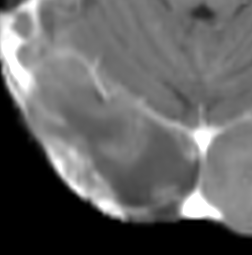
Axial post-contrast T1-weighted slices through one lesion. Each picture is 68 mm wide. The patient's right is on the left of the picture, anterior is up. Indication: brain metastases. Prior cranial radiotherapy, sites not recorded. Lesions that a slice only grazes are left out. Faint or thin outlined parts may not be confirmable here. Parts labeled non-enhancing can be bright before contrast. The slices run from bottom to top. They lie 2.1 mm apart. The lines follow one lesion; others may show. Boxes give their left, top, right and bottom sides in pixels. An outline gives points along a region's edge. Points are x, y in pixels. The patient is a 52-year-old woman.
Slice 1: the lesion has no outline here.
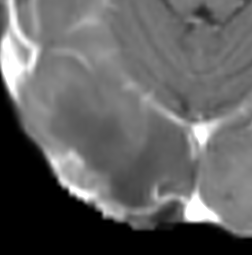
Slice 2: 6 × 3 mm, box left=68, top=186, right=85, bottom=199.
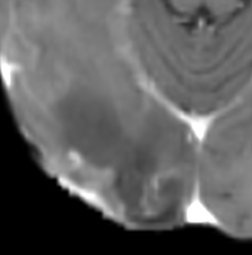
Slice 3: 9 × 4 mm, outline (63, 181) (66, 181) (69, 186) (87, 189) (90, 195) (90, 202) (80, 199) (74, 194) (70, 194) (67, 189) (63, 189) (61, 187).
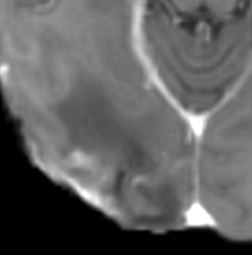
Slice 4: 10 × 4 mm, box left=69, top=178, right=95, bottom=207.
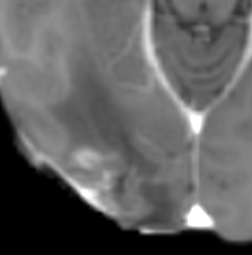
Slice 5: 11 mm long and up to 3 mm thick, outline (69, 178) (84, 181) (91, 195) (98, 200) (98, 206) (88, 207) (77, 196) (77, 189) (69, 185).
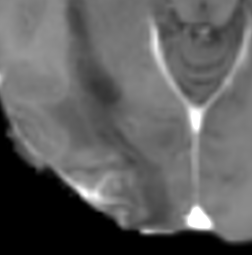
Slice 6: 16 mm from end to end in two parts, parts at outline (63, 173) (86, 188) (94, 188) (104, 173) (112, 173) (113, 178) (107, 179) (103, 184) (103, 206) (91, 207) (86, 204) (77, 196) (76, 190) (61, 179) and box left=105, top=197, right=113, bottom=204.
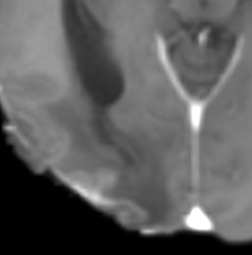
Slice 7: 12 mm long and up to 4 mm thick, outline (73, 181) (80, 186) (96, 186) (96, 192) (102, 197) (111, 197) (113, 204) (110, 207) (96, 207) (72, 188).
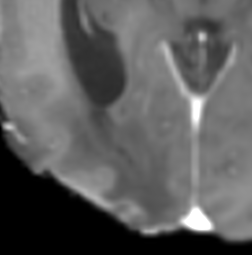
Slice 8: the lesion has no outline here.
There is enhancing tissue at the cavity margin over the right occipital region. It extends over 16 mm in the axial plane and 13 mm in height; volume 0.34 mL.